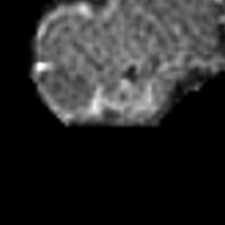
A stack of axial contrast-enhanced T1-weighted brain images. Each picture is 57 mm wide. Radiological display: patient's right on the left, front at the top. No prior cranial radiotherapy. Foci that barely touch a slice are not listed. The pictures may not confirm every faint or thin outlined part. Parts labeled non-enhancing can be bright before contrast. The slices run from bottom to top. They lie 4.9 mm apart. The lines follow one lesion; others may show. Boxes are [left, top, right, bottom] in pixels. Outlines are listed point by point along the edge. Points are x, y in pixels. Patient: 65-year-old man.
Slice 1: the lesion has no outline here.
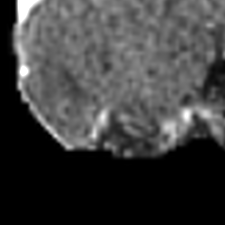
Slice 2: 4 mm, box [97, 110, 107, 125].
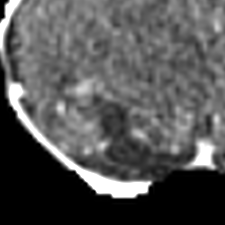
Slice 3: 26 × 18 mm in three parts, parts at outline 81,79 103,79 107,83 104,90 67,99 80,119 92,121 94,133 98,137 105,137 111,145 105,149 96,148 93,140 57,109 58,101 65,97 67,89 74,87 and outline 113,81 122,82 129,89 129,95 125,96 119,88 114,88 112,85 and outline 133,107 148,107 156,110 157,125 149,126 147,119 133,115.
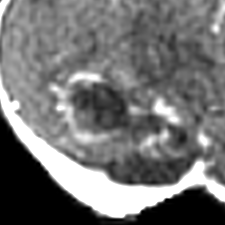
Slice 4: 35 × 20 mm in four parts, largest parts at outline 104,61 123,63 137,75 143,91 143,107 148,115 133,115 130,107 137,99 130,91 117,88 104,77 100,82 70,82 75,71 92,71 and outline 161,129 167,129 170,137 167,143 157,141 154,144 157,147 156,154 152,154 149,146 140,146 143,138 149,135 158,137 and outline 149,92 152,98 162,99 171,107 177,108 179,115 185,121 184,126 171,127 158,116 152,115.
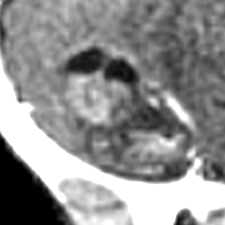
Slice 5: 39 × 16 mm in four parts, largest parts at outline 108,46 114,46 117,51 126,51 137,55 137,70 131,70 126,63 120,60 114,60 107,53 and outline 150,134 162,137 183,134 186,137 175,154 158,154 154,149 144,154 143,147 148,140 134,135 and outline 141,75 159,83 159,93 169,90 177,97 196,127 188,129 161,104 150,107 143,101 137,89.
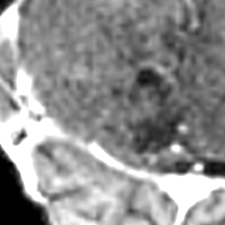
Slice 6: 27 × 13 mm in four parts, largest parts at outline 149,60 156,60 157,66 162,69 161,74 158,74 157,71 153,68 140,67 141,63 147,62 and outline 152,154 157,156 156,165 152,165 148,160 and outline 172,142 185,146 185,154 171,155.
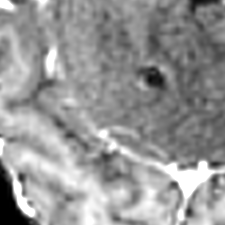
Slice 7: 9 × 6 mm in three parts, parts at box [137, 79, 143, 89] and box [143, 63, 151, 68] and box [160, 65, 167, 71].
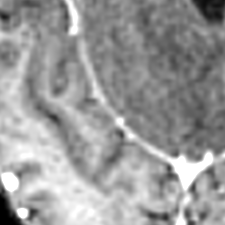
Slice 8: 4 mm, faint, box [149, 74, 159, 88].
The images show enhancing tissue at the cavity margin in the right cerebellar hemisphere. It extends over 39 mm in the axial plane and 32 mm in height; volume 1.9 mL.